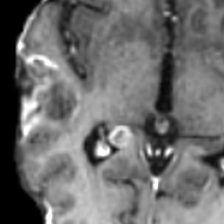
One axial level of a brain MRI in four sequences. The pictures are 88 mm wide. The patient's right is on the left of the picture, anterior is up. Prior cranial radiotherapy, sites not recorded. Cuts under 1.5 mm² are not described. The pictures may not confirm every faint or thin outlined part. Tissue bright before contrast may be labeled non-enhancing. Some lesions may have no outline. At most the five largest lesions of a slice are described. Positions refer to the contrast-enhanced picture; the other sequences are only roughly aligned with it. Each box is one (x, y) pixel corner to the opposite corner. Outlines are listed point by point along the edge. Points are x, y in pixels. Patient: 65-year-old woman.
Contrast-enhanced T1-weighted image.
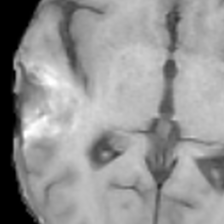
Pre-contrast T1-weighted image.
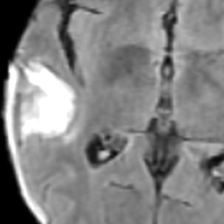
T2 FLAIR image.
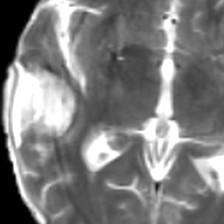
T2-weighted image.
Postoperative cavity in the right temporoparietal region, 36 × 27 mm. T2/FLAIR-bright signal of 17 × 8 mm, edema or treatment change, borders it. Position: box (10, 60) to (79, 149). There is enhancing tissue at the cavity margin in the right temporal lobe, measuring 16 × 8 mm. Position: outline 39,85 49,85 49,90 41,90 37,97 39,107 31,115 23,115 21,97 25,95 28,100 30,100 31,93. Enhancing tissue at the cavity margin in the right frontotemporal region measures 16 mm long and up to 4 mm thick. In the picture: outline 30,54 44,54 52,61 58,62 62,68 62,77 58,77 55,71 39,60 35,60 27,65 26,57. There is a metastasis in the right cerebral hemisphere, measuring 10 × 10 mm. Its center does not enhance. Position: box (109, 125) to (133, 149).